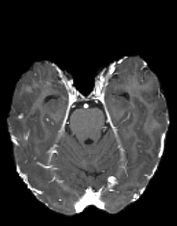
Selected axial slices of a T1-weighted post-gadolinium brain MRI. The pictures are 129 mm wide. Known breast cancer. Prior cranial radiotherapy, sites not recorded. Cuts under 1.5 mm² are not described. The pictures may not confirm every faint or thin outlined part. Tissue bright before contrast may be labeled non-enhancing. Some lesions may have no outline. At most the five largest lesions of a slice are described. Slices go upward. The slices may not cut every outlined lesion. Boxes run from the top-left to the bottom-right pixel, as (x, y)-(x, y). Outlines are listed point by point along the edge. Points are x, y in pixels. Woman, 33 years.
Slice 1: Metastasis in the right temporal lobe, 5 × 4 mm, outline (22, 113) (23, 118) (19, 119) (18, 116).
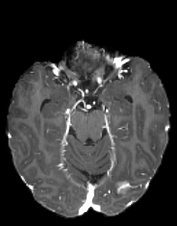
Slice 2: Enhancing metastasis near the tentorium on the left, 13 × 11 mm, outline (124, 180) (129, 180) (131, 186) (125, 194) (117, 194) (117, 187) (115, 183) (123, 182).
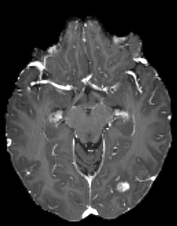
Slice 3: Enhancing metastasis at the surface of the right temporal lobe, 7 × 5 mm, outline (8, 137) (12, 139) (12, 146) (7, 146); metastasis near the tentorium on the left, 12 × 8 mm, outline (118, 182) (128, 182) (131, 188) (126, 192) (118, 192) (115, 189).
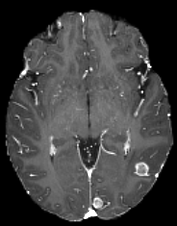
Slice 4: Enhancing nodule in the right frontal lobe, 6 × 4 mm, outline (57, 21) (60, 21) (62, 23) (61, 28) (58, 28); enhancing nodule in the left occipital lobe, 10 × 8 mm, outline (95, 196) (100, 196) (100, 198) (103, 201) (103, 206) (100, 209) (95, 209) (92, 205) (93, 198); metastasis in the left cerebral hemisphere, 13 × 12 mm, outline (138, 162) (145, 162) (150, 166) (148, 171) (148, 176) (137, 176) (134, 174) (135, 163).
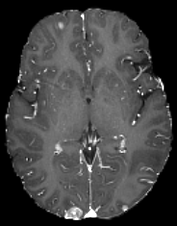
Slice 5: Enhancing metastasis in the right frontal lobe, 6 × 5 mm, outline (58, 22) (63, 22) (65, 27) (63, 29) (58, 28); enhancing lesion in the right occipital lobe, 14 × 11 mm, outline (73, 206) (77, 206) (78, 208) (82, 209) (83, 211) (83, 215) (80, 220) (73, 220) (71, 218) (64, 217) (66, 211) (70, 208) (72, 208); enhancing metastasis in the left occipital lobe, 6 × 5 mm, outline (122, 205) (127, 205) (128, 206) (128, 211) (127, 212) (124, 212) (122, 210); poorly enhancing lesion in the left cerebral hemisphere, 3 mm, box (139, 163)-(143, 165).
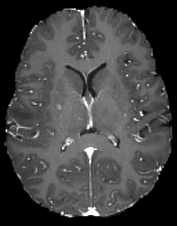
Slice 6: Enhancing nodule in the right deep gray matter, 5 × 4 mm, outline (58, 103) (60, 103) (61, 105) (61, 107) (62, 109) (61, 110) (59, 109) (57, 109) (57, 104).
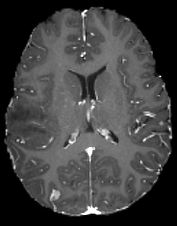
Slice 7: Enhancing lesion in the right parieto-occipital region, 9 × 7 mm, outline (53, 189) (56, 189) (61, 193) (60, 198) (57, 201) (51, 201) (50, 199) (51, 192); enhancing lesion in the left temporoparietal region, 4 mm, box (159, 121)-(164, 125).
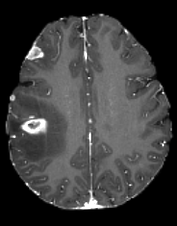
Slice 8: Enhancing metastasis in the right frontal region, 6 × 3 mm, outline (14, 94) (15, 100) (12, 102) (11, 97); enhancing metastasis in the right frontoparietal region, 21 × 16 mm, outline (25, 115) (27, 118) (29, 115) (34, 115) (36, 118) (44, 118) (47, 121) (47, 131) (38, 135) (26, 134) (21, 128) (21, 117); metastasis in the right frontal lobe, 13 × 11 mm, outline (33, 45) (41, 48) (44, 52) (44, 57) (32, 61) (28, 60) (28, 54).
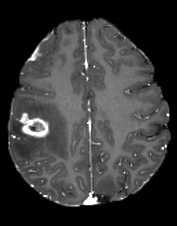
Slice 9: Metastasis in the right frontoparietal region, 25 × 19 mm, outline (23, 112) (27, 112) (30, 117) (40, 117) (48, 121) (50, 132) (47, 137) (35, 138) (23, 134) (22, 125) (19, 122); metastasis in the right frontal lobe, 11 × 8 mm, outline (36, 48) (40, 48) (40, 50) (43, 55) (41, 57) (39, 57) (37, 60) (31, 61) (31, 54).
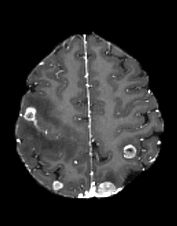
Slice 10: Enhancing lesion in the right frontoparietal region, 13 × 12 mm, outline (28, 106) (35, 106) (36, 109) (38, 110) (36, 114) (36, 117) (38, 121) (36, 123) (30, 121) (26, 121) (23, 118) (25, 110); enhancing nodule in the right parietal lobe, 9 × 7 mm, outline (58, 180) (64, 185) (61, 189) (55, 190) (52, 188) (52, 183); poorly enhancing lesion in the right frontoparietal region, 6 × 3 mm, outline (70, 137) (74, 137) (76, 138) (77, 141) (71, 141); metastatic lesion in the left parieto-occipital region, 13 × 11 mm, outline (103, 182) (112, 182) (115, 185) (115, 192) (112, 195) (103, 196) (99, 194) (98, 187); enhancing lesion in the left parietal lobe, 12 × 11 mm, outline (128, 144) (132, 144) (137, 148) (137, 155) (133, 159) (125, 159) (124, 157) (124, 147).
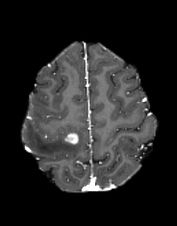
Slice 11: Enhancing nodule in the right frontoparietal region, 12 × 9 mm, outline (67, 134) (78, 134) (79, 135) (79, 143) (71, 144) (67, 141) (64, 141) (64, 138) (67, 136); enhancing metastasis in the left parieto-occipital region, 2 mm, box (106, 187)-(109, 189).
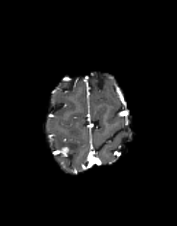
Slice 12: Enhancing metastasis in the right frontoparietal region, 8 × 7 mm, outline (62, 147) (69, 148) (69, 151) (67, 153) (67, 157) (62, 157) (63, 155) (61, 153).
Findings: Outlined metastases on these slices: 19. The largest by volume lies in the right frontoparietal region and measures 25 × 19 mm.
Impression: Multiple brain metastases.